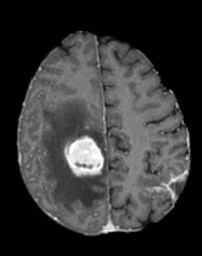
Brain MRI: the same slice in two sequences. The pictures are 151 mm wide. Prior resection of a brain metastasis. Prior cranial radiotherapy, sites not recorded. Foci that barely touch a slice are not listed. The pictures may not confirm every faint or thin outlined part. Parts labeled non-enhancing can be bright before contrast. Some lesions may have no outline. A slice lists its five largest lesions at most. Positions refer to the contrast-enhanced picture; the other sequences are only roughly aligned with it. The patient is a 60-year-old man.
Contrast-enhanced T1-weighted image.
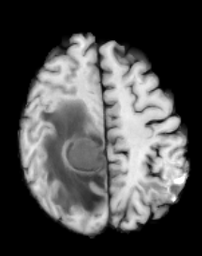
Pre-contrast T1-weighted image.
There is a surgical cavity in the left parietal lobe, 18 × 11 mm on this slice. In the right cerebral hemisphere there is an enhancing lesion, 35 × 30 mm. A small part of it does not enhance. Over the left parietal region there is enhancement along the surgical cavity, 32 mm long and up to 5 mm thick.